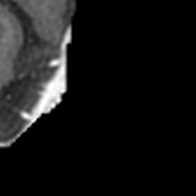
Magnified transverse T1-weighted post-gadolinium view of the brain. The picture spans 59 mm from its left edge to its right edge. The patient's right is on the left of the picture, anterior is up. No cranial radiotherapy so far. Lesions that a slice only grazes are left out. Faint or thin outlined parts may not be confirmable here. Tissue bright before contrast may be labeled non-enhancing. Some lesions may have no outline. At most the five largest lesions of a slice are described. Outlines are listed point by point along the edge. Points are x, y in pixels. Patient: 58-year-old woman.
A plaque-like enhancing deposit over the left frontoparietal region measures 30 × 8 mm. Position: outline 68,28 72,31 72,40 67,46 67,92 60,95 60,103 49,114 43,114 32,122 30,114 33,108 60,67 60,44.